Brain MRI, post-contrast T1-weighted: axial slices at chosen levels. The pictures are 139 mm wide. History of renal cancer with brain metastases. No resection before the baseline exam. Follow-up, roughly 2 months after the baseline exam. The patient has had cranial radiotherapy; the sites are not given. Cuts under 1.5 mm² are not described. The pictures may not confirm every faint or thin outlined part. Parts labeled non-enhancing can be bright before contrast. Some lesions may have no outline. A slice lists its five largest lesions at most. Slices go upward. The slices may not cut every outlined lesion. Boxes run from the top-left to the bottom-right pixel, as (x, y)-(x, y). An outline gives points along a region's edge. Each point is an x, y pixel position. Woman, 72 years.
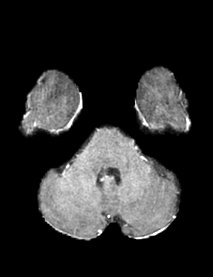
Slice 1: No metastasis recorded here.
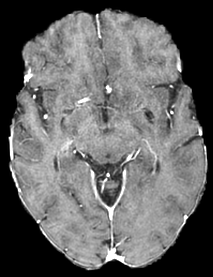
Slice 2: No metastasis recorded here.
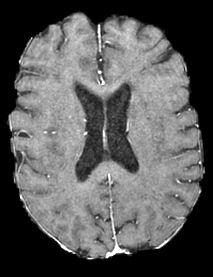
Slice 3: No metastasis is outlined at this level.
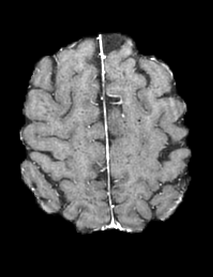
Slice 4: No metastasis is outlined at this level.
No enhancing metastasis is recorded on this study.